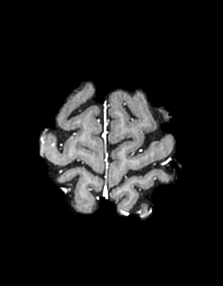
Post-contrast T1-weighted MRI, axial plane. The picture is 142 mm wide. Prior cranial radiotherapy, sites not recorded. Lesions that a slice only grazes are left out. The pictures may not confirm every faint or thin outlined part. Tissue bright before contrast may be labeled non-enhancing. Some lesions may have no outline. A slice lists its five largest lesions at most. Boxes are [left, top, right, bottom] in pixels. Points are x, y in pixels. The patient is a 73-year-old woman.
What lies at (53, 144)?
There is an enhancing lesion in the right frontal region, measuring 4 mm.
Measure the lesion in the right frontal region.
About 4 mm.
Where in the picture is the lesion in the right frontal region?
Box [51, 142, 55, 147].